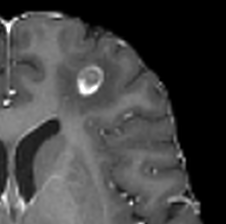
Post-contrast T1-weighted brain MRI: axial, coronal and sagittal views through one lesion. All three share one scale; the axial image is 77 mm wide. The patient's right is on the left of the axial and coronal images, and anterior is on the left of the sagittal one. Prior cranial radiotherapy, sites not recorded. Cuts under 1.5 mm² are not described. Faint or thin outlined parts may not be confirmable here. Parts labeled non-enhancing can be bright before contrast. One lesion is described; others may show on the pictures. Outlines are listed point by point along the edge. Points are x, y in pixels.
Axial: 12 × 10 mm, outline 86,65 97,65 104,70 104,85 91,96 80,96 77,93 77,74.
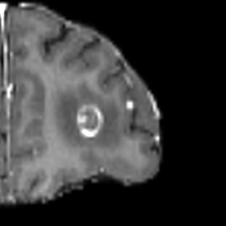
Coronal: 13 × 11 mm, outline 80,104 97,104 104,113 104,126 97,137 80,137 77,127.
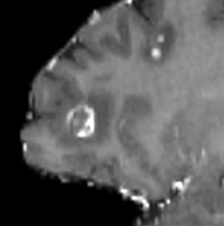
Sagittal: 13 × 11 mm, outline 74,104 91,104 96,113 96,132 85,141 65,126 65,117.
Findings: The images show an enhancing lesion in the left frontal lobe. Overall size: 12 × 10 mm axially, 13 mm craniocaudally; volume 0.64 mL. About 16% of the lesion does not enhance.